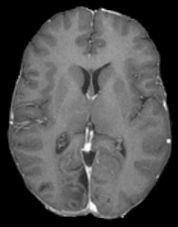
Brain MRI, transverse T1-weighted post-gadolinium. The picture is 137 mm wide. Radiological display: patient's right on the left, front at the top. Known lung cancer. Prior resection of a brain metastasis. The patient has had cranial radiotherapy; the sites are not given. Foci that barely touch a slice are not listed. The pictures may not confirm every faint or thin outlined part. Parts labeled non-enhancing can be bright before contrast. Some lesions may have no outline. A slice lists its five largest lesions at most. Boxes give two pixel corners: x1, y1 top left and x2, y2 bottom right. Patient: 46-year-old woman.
Postoperative cavity in the paramedian parieto-occipital region, 16 × 9 mm. Position: box x1=77 y1=173 x2=89 y2=193.